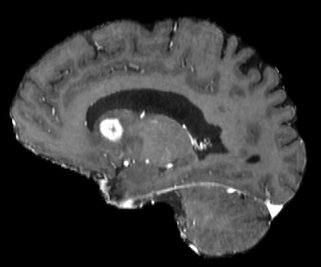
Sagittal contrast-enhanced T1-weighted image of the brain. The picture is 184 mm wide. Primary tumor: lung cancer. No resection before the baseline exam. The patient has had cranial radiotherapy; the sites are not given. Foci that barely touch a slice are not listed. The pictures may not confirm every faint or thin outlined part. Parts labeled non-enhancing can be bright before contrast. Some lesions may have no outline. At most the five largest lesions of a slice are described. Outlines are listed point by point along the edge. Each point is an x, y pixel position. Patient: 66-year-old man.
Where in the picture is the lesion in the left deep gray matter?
Outline 106,117 117,117 121,121 125,133 120,141 110,142 101,136 100,121.
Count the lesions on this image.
One: 16 × 14 mm in the left deep gray matter.
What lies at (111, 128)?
An enhancing metastasis in the left deep gray matter measures 16 × 14 mm.